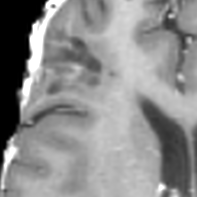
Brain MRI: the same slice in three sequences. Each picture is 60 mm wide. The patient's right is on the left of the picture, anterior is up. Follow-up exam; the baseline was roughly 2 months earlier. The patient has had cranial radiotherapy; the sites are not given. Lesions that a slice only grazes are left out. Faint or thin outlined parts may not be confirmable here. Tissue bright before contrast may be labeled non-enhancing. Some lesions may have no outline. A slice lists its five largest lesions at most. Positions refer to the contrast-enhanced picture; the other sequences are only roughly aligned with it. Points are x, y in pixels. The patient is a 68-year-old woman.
Post-contrast T1-weighted image.
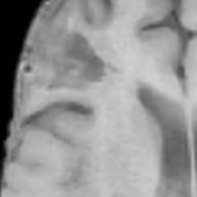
Pre-contrast T1-weighted image.
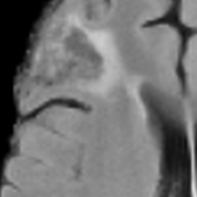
FLAIR image.
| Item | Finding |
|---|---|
| Cavity | in the right frontal lobe, 18 × 15 mm, edema 30 × 23 mm; (60, 56) |
| Lesion 1 | enhancing tissue at the cavity margin in the right frontal lobe, 15 × 6 mm in three parts, faint, within the edema around the cavity; parts at (39, 66) and (50, 71) and (75, 69) |